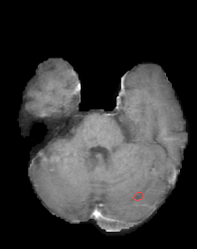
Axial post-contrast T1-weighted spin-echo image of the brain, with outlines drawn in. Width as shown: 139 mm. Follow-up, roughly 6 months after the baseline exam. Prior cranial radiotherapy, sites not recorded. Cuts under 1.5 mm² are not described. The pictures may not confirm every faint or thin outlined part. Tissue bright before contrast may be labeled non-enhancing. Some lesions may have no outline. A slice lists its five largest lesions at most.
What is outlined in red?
There is a surgical cavity near the tentorium on the left, 7 × 5 mm on this slice.